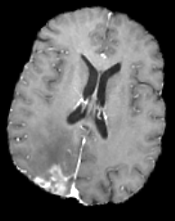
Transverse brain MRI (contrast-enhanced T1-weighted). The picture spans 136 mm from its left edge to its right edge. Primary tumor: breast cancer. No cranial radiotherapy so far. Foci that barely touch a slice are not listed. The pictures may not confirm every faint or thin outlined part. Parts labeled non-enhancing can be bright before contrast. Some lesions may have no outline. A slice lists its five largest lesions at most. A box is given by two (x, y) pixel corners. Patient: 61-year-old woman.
{"cavity": "in the right parieto-occipital region, 5 × 4 mm; box (51, 181)-(57, 185)", "lesion 1": "enhancing tissue at the cavity margin in the right parieto-occipital region, 28 × 23 mm; box (33, 165)-(69, 194)"}